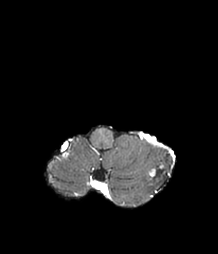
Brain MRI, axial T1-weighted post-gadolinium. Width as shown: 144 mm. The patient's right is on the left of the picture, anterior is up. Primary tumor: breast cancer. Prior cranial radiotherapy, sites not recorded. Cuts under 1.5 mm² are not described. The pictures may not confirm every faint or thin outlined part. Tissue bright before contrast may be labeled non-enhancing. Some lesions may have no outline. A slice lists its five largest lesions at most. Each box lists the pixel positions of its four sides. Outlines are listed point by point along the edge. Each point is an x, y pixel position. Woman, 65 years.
Postoperative cavity in the left cerebellar hemisphere, 10 × 9 mm. Position: outline (153, 166) (159, 166) (160, 168) (164, 168) (165, 169) (163, 173) (164, 177) (162, 177) (161, 179) (155, 178) (156, 170). Enhancement along the surgical cavity in the left cerebellar hemisphere measures 16 × 8 mm in three parts. In the picture: parts at outline (151, 168) (155, 168) (156, 169) (156, 177) (154, 177) (152, 180) (147, 181) (150, 178) (147, 177) (146, 173) and outline (150, 183) (152, 183) (153, 185) (150, 185) and outline (161, 164) (164, 165) (163, 169) (159, 168). Enhancement along the surgical cavity in the left cerebellar hemisphere measures 2 mm. It barely stands out from the surrounding brain here. Position: box left=163, top=172, right=166, bottom=174.